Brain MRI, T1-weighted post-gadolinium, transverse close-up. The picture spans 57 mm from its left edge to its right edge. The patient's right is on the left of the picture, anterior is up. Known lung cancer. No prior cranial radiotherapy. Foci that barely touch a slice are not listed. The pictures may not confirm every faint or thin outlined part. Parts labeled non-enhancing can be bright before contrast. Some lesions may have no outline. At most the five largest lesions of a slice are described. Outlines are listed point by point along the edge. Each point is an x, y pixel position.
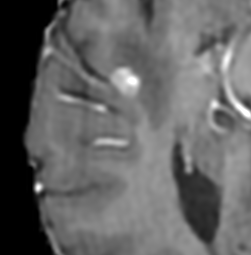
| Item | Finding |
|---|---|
| Lesion 1 | enhancing lesion in the right temporal lobe, 8 × 6 mm; outline 115,67 128,67 142,77 137,93 121,95 114,91 109,73 |